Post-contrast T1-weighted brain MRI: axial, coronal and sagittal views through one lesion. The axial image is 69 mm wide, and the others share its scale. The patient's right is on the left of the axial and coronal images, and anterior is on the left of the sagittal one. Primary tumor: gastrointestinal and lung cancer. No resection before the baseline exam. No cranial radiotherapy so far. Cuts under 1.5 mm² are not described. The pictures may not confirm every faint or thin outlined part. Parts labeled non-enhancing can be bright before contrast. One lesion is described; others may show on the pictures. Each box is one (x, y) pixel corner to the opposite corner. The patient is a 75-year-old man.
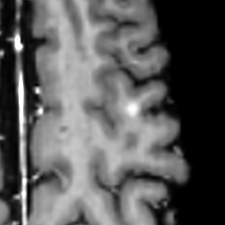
Axial: 6 × 5 mm, box (123, 100) to (142, 117).
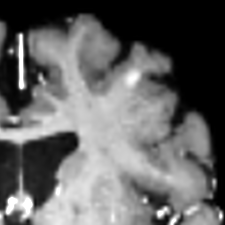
Coronal: 7 × 6 mm, box (123, 68) to (142, 89).
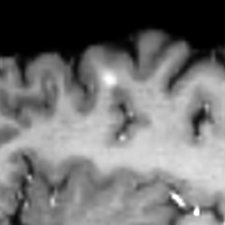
Sagittal: 6 × 5 mm, box (100, 68) to (117, 88).
- The images show an enhancing metastasis in the left frontal lobe.
- It measures 6 × 5 mm in the axial plane and 6 mm in total height, with a volume of 0.07 mL.